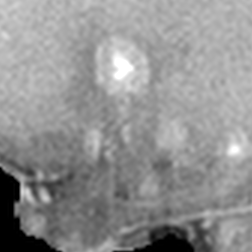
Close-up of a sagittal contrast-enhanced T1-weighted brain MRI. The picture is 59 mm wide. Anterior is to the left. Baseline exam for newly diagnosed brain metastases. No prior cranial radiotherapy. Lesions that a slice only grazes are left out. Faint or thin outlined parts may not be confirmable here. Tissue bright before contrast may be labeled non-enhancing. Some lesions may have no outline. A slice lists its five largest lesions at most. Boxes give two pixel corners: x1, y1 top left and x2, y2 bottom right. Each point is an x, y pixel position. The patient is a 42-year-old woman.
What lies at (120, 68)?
An enhancing metastasis in the left deep gray matter measures 16 × 13 mm.
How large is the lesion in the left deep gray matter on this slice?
About 16 × 13 mm.
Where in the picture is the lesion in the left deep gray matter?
Box x1=95 y1=38 x2=149 y2=103.